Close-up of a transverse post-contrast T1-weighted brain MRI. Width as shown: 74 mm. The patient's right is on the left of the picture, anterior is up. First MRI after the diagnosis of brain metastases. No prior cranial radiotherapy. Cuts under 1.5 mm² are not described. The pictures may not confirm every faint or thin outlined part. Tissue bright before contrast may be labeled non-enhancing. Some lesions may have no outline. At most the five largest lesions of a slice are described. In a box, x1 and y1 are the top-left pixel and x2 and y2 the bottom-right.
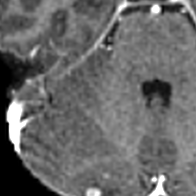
Findings: In the right posterior fossa there is a poorly enhancing lesion, 3 mm. Location in the picture: box x1=50 y1=132 x2=56 y2=138. A metastasis, 6 × 5 mm in the part shown, lies in the right cerebellar hemisphere. In the picture: box x1=87 y1=186 x2=102 y2=195.
Impression: Multiple brain metastases.